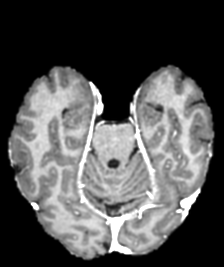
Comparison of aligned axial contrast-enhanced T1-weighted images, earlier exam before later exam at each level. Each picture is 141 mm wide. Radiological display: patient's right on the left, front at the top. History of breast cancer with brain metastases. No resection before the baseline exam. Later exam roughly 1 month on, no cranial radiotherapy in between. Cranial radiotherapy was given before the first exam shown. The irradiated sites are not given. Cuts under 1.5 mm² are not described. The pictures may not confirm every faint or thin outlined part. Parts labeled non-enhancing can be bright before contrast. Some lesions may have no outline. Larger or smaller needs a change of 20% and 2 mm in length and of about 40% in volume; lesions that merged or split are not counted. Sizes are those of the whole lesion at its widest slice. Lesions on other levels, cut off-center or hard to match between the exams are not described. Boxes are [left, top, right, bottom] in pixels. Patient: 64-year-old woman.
Level 1, earlier: lesion in the left temporal lobe, 3 mm, box [179, 114, 183, 118].
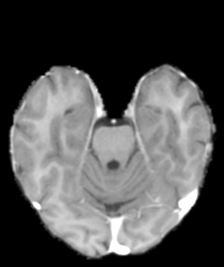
Level 1, later: the lesion in the left temporal lobe is no longer outlined (previously 3 mm).
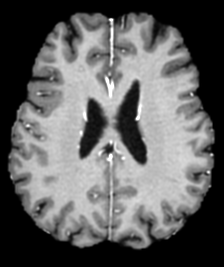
Level 2, earlier: lesion in the right frontal lobe, 3 mm, faint, box [80, 68, 84, 71].
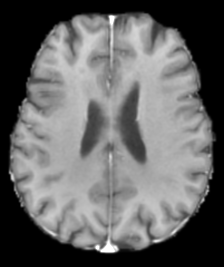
Level 2, later: the lesion in the right frontal lobe is not outlined any more (3 mm before).
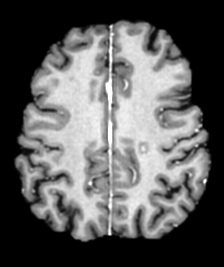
Level 3, earlier: lesion in the left frontoparietal region, 5 mm, faint, box [142, 147, 145, 152].
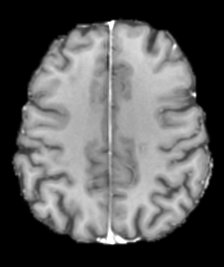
Level 3, later: the lesion in the left frontoparietal region decreased from 5 to 2 mm, box [142, 146, 145, 148].
Among the lesions described: one smaller and two no longer outlined.